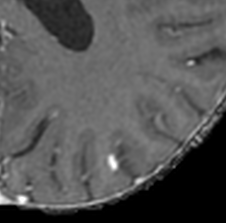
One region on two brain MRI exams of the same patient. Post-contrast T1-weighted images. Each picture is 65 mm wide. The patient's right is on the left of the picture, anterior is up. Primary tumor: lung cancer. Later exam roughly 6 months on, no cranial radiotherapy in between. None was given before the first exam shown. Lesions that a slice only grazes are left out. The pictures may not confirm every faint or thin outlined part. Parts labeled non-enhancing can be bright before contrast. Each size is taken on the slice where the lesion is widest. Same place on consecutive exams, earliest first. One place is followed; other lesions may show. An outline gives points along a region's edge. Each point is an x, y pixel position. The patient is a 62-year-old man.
First exam: 6 × 4 mm, 0.05 mL, outline (109, 154) (114, 154) (119, 161) (119, 168) (114, 173) (110, 173) (107, 165).
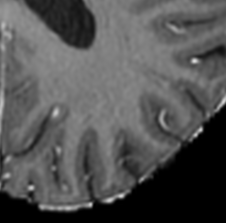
Second exam: no lesion outlined at this place.
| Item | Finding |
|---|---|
| Lesion | lesion in the left parieto-occipital region |
| Second exam | is not outlined any more (6 mm before) |